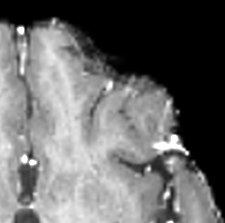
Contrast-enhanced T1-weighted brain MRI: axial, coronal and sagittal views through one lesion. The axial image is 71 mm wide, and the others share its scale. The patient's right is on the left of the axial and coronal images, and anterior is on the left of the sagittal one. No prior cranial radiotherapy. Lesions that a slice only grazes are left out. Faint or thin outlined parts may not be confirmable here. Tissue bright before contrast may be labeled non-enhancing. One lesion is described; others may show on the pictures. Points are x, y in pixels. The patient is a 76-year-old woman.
Axial: 5 × 4 mm, (173, 162).
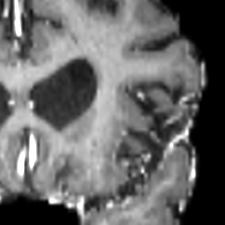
Coronal: 6 × 4 mm, (171, 146).
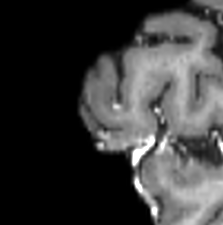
Sagittal: 6 × 5 mm, (162, 146).
There is a metastasis in the left frontotemporal region. Overall size: 5 × 4 mm axially, 10 mm craniocaudally; volume 0.08 mL.